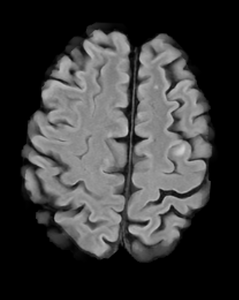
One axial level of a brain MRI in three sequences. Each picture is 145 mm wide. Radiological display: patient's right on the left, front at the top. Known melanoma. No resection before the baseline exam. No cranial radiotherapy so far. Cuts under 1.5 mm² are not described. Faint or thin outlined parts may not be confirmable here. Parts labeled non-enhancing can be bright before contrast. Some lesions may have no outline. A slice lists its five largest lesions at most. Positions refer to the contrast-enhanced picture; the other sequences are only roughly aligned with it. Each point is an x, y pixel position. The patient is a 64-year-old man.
T2 FLAIR image.
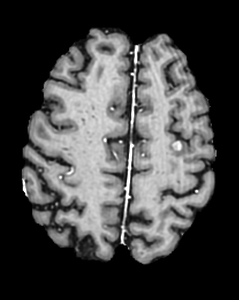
Contrast-enhanced T1-weighted image.
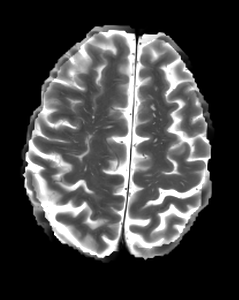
T2-weighted image.
In the left frontal lobe there is a metastasis, 8 × 7 mm. T2/FLAIR-bright signal of 9 × 7 mm, in keeping with edema, is outlined beside it. Position: (177, 146).